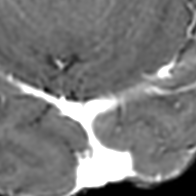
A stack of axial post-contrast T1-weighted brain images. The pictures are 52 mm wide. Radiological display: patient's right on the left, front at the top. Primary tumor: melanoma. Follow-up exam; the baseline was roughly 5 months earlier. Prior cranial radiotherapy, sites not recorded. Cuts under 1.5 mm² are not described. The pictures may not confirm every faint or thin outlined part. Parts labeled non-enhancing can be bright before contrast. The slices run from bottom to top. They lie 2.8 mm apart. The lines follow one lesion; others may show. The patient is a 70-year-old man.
Slice 1: the lesion has no outline here.
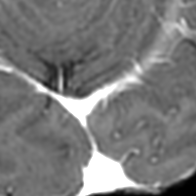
Slice 2: 10 × 9 mm, with a part labeled non-enhancing.
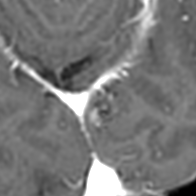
Slice 3: 15 × 12 mm, with a part labeled non-enhancing.
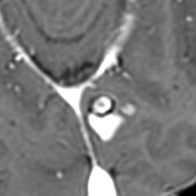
Slice 4: 15 × 12 mm, with a part labeled non-enhancing.
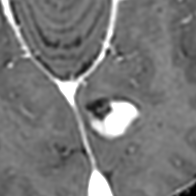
Slice 5: 15 × 12 mm, with a part labeled non-enhancing.
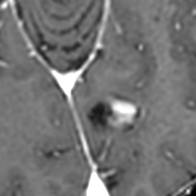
Slice 6: 11 × 10 mm, with a part labeled non-enhancing.
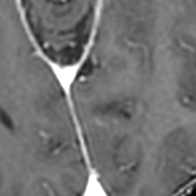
Slice 7: the lesion has no outline here.
Findings: The images show a metastasis near the tentorium on the left. Overall size: 15 × 12 mm axially, 16 mm craniocaudally; volume 1.4 mL. The part labeled non-enhancing makes up 100% of its volume.